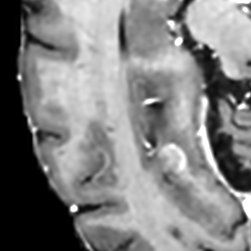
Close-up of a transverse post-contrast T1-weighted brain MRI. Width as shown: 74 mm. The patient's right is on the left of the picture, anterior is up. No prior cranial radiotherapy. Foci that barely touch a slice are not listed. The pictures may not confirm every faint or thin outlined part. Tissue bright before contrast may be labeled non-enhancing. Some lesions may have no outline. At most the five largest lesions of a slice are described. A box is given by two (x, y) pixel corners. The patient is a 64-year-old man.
{"lesion 1": "enhancing lesion in the right occipital lobe, 10 × 8 mm; box (159, 142)-(188, 173)"}